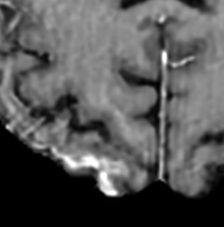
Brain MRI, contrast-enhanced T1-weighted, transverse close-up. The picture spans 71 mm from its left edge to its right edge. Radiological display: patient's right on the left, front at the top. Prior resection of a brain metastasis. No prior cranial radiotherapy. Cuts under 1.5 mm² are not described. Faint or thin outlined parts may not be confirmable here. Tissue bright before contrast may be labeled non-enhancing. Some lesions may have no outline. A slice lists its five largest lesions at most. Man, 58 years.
{"cavity": "in the right frontoparietal region, 6 × 3 mm", "cavity 2": "in the right frontoparietal region, 7 × 5 mm", "lesion 1": "enhancing tissue at the cavity margin over the right frontoparietal region, 32 mm from end to end in three parts"}